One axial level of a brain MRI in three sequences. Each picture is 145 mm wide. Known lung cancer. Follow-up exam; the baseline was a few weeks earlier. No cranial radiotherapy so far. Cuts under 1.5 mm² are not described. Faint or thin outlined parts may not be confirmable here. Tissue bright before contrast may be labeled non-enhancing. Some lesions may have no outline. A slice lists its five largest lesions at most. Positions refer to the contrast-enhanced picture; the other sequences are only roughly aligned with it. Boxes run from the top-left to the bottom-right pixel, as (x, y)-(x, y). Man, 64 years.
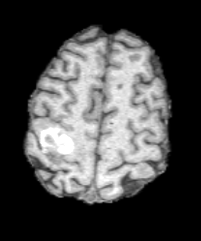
Pre-contrast T1-weighted image.
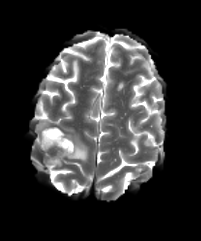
T2-weighted image.
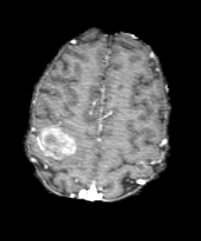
Post-contrast T1-weighted image.
Findings: Two metastases lie at this level. There is a lesion in the right frontoparietal region, measuring 31 × 24 mm. It has a part labeled non-enhancing. Surrounding edema measures 34 × 27 mm on this slice. In the picture: box (36, 126)-(77, 161). In the left frontoparietal region there is a faint lesion, 9 × 8 mm. In the picture: box (136, 161)-(148, 172).
Impression: Multiple brain metastases.